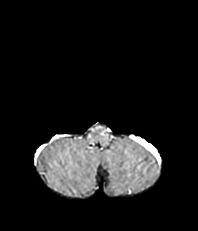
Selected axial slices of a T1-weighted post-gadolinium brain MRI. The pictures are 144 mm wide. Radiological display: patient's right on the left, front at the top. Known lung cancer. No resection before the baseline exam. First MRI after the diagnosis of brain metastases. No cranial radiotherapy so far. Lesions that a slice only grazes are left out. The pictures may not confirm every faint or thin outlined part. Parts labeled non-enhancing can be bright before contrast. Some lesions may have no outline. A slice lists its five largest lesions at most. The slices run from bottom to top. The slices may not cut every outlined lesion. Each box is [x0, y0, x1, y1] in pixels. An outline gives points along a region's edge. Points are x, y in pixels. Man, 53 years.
Slice 1: No metastasis is outlined at this level.
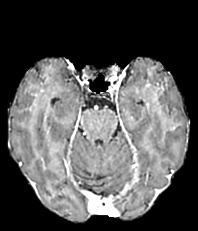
Slice 2: No lesion marked on this slice.
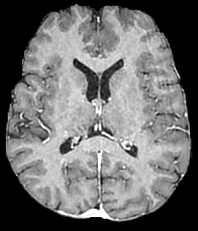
Slice 3: No metastasis is outlined at this level.
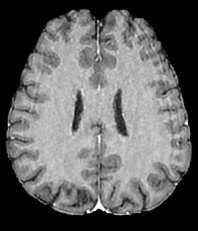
Slice 4: Enhancing lesion in the right parieto-occipital region, 3 mm, box [53, 203, 57, 207].
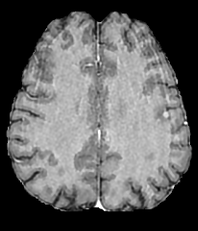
Slice 5: Lesion in the left frontoparietal region, 3 mm, box [156, 118, 160, 122]; enhancing lesion in the left frontoparietal region, 6 × 6 mm, outline 165,110 169,112 168,118 162,116.
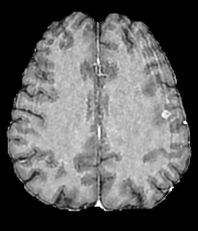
Slice 6: Enhancing nodule in the left frontoparietal region, 9 × 8 mm, outline 164,110 169,110 172,112 172,115 168,118 168,120 163,119 160,116 160,113.
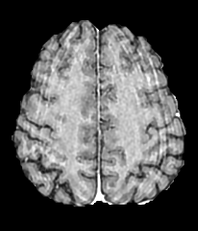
Slice 7: Metastasis in the paramedian frontal region, 3 mm, box [101, 84, 105, 88].
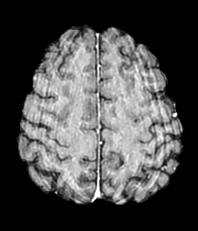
Slice 8: Enhancing metastasis at the surface of the right frontal region, 5 mm, box [34, 76, 37, 82].
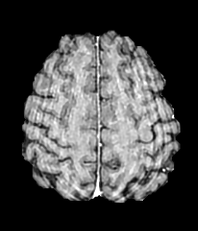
Slice 9: Enhancing lesion in the left frontoparietal region, 3 mm, box [149, 122, 151, 126].
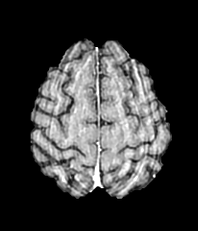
Slice 10: Enhancing nodule in the left frontoparietal region, 6 × 3 mm, outline 152,134 155,135 155,138 153,141 150,141.
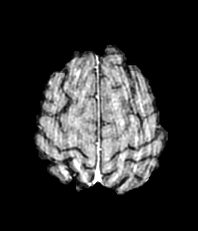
Slice 11: Metastasis in the right frontal region, 2 mm, box [49, 81, 51, 84]; enhancing nodule in the right frontal lobe, 8 × 6 mm, outline 74,67 77,67 78,70 81,69 79,77 76,75 74,75.
Number of metastases: nine; total tumor volume 0.38 mL. The largest by volume lies in the left frontoparietal region and measures 9 × 8 mm.